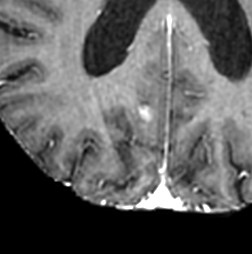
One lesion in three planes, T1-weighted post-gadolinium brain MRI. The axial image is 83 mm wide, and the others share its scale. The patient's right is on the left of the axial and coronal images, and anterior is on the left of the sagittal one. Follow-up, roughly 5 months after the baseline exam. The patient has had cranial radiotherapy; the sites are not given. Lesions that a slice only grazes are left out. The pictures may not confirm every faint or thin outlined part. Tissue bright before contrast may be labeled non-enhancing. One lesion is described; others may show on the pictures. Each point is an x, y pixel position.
Axial: 7 × 5 mm, (146, 112).
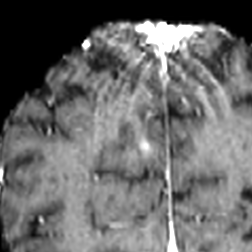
Coronal: 7 × 5 mm, (145, 146).
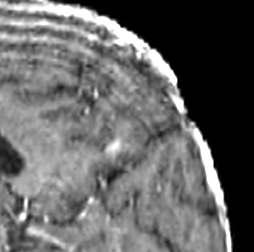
Sagittal: 8 × 6 mm, (115, 146).
Findings: The images show an enhancing nodule in the right parietal lobe. It measures 7 × 5 mm in the axial plane and 7 mm in total height, with a volume of 0.09 mL.